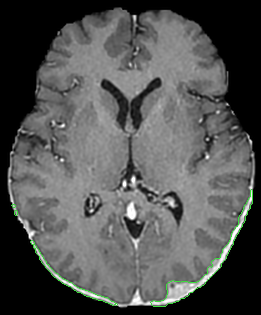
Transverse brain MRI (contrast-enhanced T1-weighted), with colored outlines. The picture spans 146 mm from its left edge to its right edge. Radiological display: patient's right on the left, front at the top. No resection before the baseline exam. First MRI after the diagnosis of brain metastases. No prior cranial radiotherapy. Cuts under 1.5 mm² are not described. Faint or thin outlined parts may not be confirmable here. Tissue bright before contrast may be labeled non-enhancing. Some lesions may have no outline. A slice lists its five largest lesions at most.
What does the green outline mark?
Over the right parieto-occipital region there is a plaque-like enhancing deposit, 81 mm from end to end in four parts. A plaque-like enhancing deposit, 85 mm long and up to 10 mm thick, lies over the left cerebral hemisphere.